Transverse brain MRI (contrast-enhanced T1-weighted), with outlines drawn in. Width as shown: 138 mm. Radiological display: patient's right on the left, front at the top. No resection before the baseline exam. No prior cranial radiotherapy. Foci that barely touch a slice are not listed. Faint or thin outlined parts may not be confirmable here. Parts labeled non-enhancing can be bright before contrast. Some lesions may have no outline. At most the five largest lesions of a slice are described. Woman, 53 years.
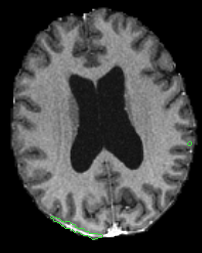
Green: tumor.
{"lesion 1": "thin, surface-based enhancing metastasis over the right parieto-occipital region, 37 mm long and up to 4 mm thick", "lesion 2": "lesion in the left parietal lobe, 3 mm, faint"}